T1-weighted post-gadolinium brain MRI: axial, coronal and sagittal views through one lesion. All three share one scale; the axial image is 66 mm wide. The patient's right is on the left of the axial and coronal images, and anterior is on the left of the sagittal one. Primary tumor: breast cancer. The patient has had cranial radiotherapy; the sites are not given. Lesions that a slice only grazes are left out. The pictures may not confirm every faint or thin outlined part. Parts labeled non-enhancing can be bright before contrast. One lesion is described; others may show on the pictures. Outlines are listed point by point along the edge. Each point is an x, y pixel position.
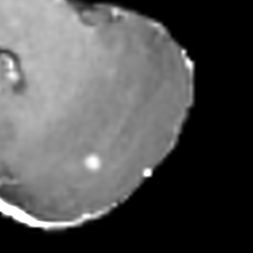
Axial: 6 × 6 mm, outline 87,152 101,153 100,171 91,171 83,166 82,159.
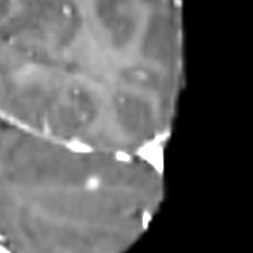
Coronal: 6 × 5 mm, outline 91,170 102,174 102,189 87,194 81,184.
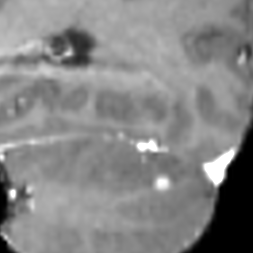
Sagittal: 6 × 6 mm, outline 159,171 165,171 171,180 171,189 164,193 152,188 152,175.
Findings: The images show an enhancing nodule in the left cerebellar hemisphere. Overall size: 6 × 6 mm axially, 6 mm craniocaudally; volume 0.08 mL.